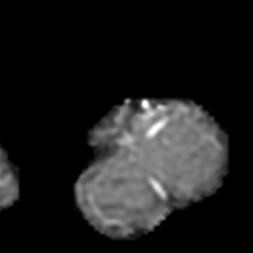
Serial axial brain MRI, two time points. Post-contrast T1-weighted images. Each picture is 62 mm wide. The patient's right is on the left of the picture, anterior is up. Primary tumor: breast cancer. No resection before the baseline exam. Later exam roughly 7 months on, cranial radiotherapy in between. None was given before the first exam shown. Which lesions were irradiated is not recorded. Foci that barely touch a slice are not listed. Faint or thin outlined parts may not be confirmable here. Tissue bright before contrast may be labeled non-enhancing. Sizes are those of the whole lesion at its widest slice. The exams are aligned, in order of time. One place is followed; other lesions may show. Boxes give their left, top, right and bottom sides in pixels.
First exam: 7 × 3 mm, 0.04 mL, box left=145, top=119, right=167, bottom=137.
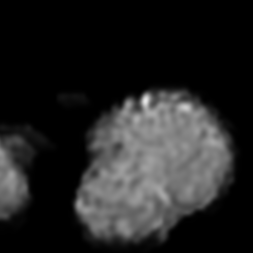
Second exam: no lesion outlined at this place.
A metastasis in the left cerebellar hemisphere is followed. On the second exam, it has no outline now; it measured 7 mm.